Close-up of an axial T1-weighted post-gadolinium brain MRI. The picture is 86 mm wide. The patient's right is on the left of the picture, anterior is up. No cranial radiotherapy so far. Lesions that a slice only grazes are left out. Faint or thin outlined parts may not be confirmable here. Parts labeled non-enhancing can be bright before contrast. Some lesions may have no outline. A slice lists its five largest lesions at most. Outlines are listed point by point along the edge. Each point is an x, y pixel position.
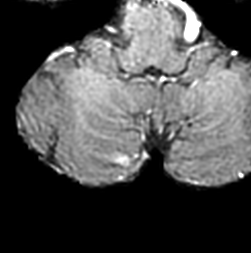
Findings: An enhancing metastasis in the right cerebellar hemisphere measures 7 × 4 mm. Location in the picture: outline (115, 151) (129, 156) (128, 166) (116, 164) (110, 160).
Impression: Enhancing lesion in the right cerebellar hemisphere.